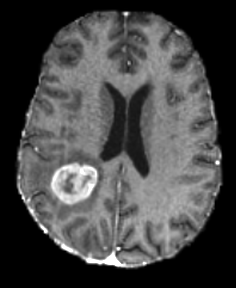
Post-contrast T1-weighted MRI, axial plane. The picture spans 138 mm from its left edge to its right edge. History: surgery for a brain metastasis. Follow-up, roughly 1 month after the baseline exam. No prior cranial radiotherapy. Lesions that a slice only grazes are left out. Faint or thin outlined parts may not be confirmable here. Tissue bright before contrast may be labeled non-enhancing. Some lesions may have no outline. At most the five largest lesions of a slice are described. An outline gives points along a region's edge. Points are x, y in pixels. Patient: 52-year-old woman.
A lesion, 30 × 24 mm, lies in the right frontoparietal region. It has a part labeled non-enhancing. In the picture: outline 76,162 95,167 99,179 87,199 64,204 51,191 51,176 63,165.